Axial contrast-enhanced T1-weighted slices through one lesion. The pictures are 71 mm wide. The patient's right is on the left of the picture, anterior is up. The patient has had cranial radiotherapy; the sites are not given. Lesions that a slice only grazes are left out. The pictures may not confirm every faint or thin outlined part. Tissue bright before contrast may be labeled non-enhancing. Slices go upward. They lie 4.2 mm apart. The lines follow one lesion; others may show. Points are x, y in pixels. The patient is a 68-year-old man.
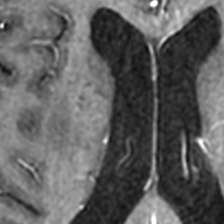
Slice 1: the lesion has no outline here.
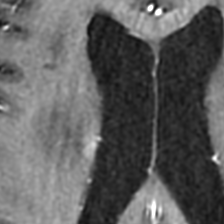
Slice 2: 14 × 6 mm, (89, 141).
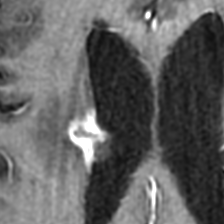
Slice 3: 21 × 14 mm, with a non-enhancing core, (87, 134).
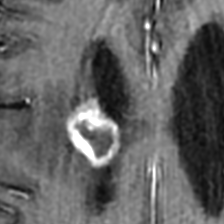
Slice 4: 23 × 17 mm, with a non-enhancing core, (96, 136).
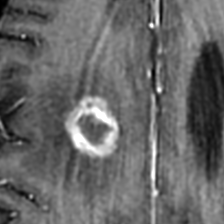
Slice 5: 21 × 17 mm, with a non-enhancing core, (93, 130).
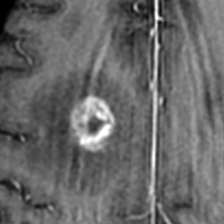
Slice 6: 18 × 16 mm, with a non-enhancing core, (91, 121).
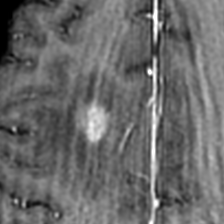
Slice 7: 15 × 12 mm, (92, 119).
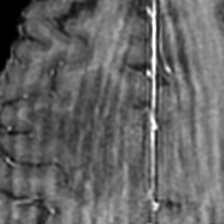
Slice 8: the lesion has no outline here.
- There is a metastasis in the right cerebral hemisphere.
- It measures 23 × 17 mm in the axial plane and 24 mm in total height, with a volume of 4.1 mL.
- The non-enhancing core makes up 20% of its volume.